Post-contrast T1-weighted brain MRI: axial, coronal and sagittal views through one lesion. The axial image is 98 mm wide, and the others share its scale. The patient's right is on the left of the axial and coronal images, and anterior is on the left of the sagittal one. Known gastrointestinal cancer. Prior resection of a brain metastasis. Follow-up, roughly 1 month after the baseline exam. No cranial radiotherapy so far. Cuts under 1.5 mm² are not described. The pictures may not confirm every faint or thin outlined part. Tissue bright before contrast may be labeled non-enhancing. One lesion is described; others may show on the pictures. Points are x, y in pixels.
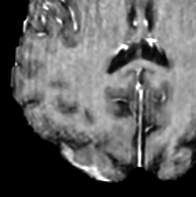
Axial: 8 × 5 mm, (65, 149).
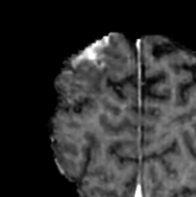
Coronal: 5 × 3 mm, faint, (67, 72).
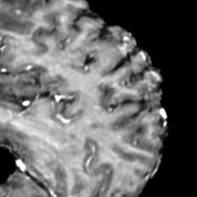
Sagittal: 9 × 4 mm, (153, 73).
There is a metastasis in the right parietal lobe. It measures 8 × 5 mm in the axial plane and 7 mm in total height, with a volume of 0.04 mL.